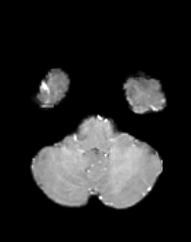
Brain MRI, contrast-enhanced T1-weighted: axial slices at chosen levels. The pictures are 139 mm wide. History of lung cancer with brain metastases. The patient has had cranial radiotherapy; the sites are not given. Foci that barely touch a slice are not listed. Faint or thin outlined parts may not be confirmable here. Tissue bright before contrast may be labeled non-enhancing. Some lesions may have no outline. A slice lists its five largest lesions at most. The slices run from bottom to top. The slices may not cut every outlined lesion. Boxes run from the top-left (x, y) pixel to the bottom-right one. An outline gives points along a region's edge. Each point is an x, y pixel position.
Slice 1: No metastasis recorded here.
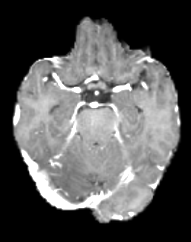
Slice 2: No metastasis recorded here.
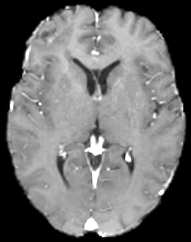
Slice 3: Enhancing tissue at the cavity margin in the right frontal lobe, 11 mm long and up to 4 mm thick, (51, 39); surgical cavity in the right frontal lobe, 16 × 8 mm.
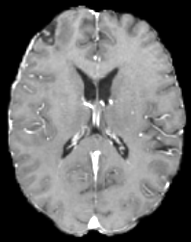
Slice 4: Surgical cavity in the right frontal lobe, 20 × 12 mm.
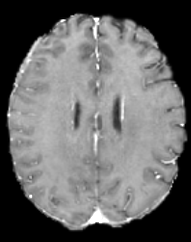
Slice 5: No metastasis recorded here.
Surgical cavity in the right frontal lobe, 20 × 12 mm, with 0.18 mL of enhancing tissue at its margin.